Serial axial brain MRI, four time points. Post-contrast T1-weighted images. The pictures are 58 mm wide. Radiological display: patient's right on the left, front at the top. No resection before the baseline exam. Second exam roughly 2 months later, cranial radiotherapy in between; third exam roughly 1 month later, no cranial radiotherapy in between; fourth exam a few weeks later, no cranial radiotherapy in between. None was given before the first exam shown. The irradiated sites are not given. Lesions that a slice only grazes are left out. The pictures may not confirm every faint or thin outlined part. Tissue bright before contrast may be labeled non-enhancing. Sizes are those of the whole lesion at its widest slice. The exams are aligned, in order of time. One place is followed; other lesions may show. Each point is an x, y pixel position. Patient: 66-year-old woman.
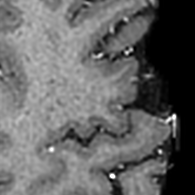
First exam: 3 mm, 0.005 mL, (51, 148).
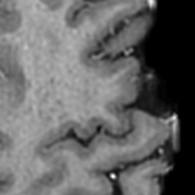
Second exam: no lesion outlined at this place.
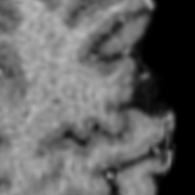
Third exam: no lesion outlined at this place.
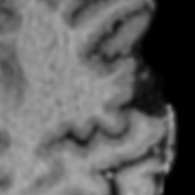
Fourth exam: no lesion outlined at this place.
- Target: a metastasis in the left frontoparietal region.
- On the second exam, it has no outline now; it measured 3 mm.
- On the third exam, it still has no outline.
- On the fourth exam, it still has no outline.